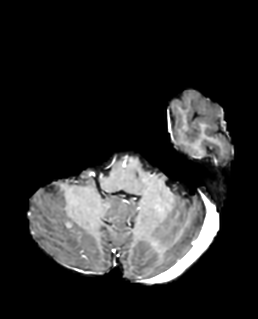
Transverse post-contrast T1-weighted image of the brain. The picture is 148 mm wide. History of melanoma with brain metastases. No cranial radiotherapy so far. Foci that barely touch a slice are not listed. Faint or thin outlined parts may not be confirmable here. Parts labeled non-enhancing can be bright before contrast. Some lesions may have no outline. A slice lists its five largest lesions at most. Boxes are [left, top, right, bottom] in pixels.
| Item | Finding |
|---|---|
| Lesion 1 | enhancing lesion in the right cerebellar hemisphere, 5 mm; box [65, 222, 72, 229] |